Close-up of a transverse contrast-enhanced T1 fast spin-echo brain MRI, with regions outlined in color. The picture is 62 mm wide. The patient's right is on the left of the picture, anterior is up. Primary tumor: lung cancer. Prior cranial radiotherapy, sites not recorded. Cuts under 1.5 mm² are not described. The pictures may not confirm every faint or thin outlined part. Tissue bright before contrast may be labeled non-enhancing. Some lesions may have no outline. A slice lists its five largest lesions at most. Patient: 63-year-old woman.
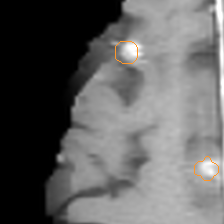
Orange: tumor.
An enhancing nodule in the right frontal lobe measures 7 × 7 mm. An enhancing metastasis in the paramedian frontal region measures 7 × 6 mm.